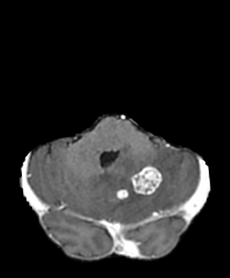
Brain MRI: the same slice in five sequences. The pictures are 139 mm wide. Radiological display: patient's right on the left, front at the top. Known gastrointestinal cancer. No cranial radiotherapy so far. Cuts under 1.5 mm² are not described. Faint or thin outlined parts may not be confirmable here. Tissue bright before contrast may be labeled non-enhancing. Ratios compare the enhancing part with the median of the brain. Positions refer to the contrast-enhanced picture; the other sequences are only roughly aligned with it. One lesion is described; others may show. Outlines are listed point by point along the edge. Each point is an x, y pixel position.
T1-weighted post-gadolinium image.
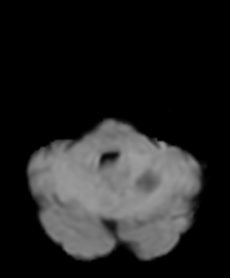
Diffusion-weighted image.
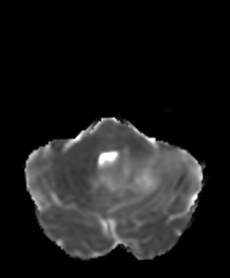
ADC map.
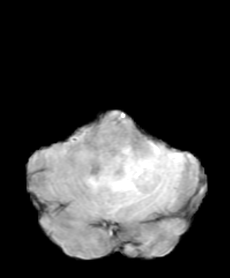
Susceptibility-weighted image.
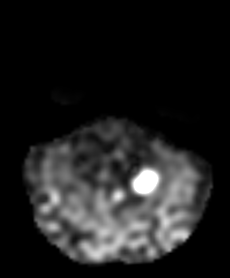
Arterial spin labeling perfusion image.
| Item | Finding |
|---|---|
| Lesion | enhancing mass in the left posterior fossa, 21 × 18 mm, small non-enhancing parts; outline (145, 165) (152, 165) (161, 171) (164, 181) (152, 195) (135, 194) (129, 178) |
| ADC | ratio 1.5 |
| Susceptibility | no marked signal loss |
| Perfusion | ratio 3.2 |